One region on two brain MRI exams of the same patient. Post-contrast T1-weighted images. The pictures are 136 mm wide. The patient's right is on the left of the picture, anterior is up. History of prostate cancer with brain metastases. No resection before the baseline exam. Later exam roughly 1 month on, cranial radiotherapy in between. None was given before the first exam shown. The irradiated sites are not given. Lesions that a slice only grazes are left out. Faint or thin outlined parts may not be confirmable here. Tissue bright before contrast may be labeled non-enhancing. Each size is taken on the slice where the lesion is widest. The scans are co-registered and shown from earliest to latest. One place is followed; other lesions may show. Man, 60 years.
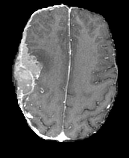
First exam: 150 mm across, 68 mL in two parts.
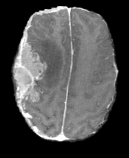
Second exam: 149 mm across, 89 mL.
The images follow a sheet-like enhancing lesion over the right cerebral hemisphere. On the second exam, it has a volume of 89 mL, previously 68 mL.